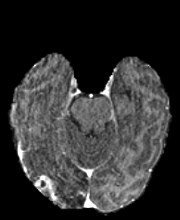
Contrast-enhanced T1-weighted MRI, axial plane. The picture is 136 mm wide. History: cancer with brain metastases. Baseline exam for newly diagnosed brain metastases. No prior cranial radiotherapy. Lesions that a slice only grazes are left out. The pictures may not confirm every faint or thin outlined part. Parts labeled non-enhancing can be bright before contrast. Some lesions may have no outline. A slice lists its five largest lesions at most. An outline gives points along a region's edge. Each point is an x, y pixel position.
- There is a surgical cavity in the right parieto-occipital region, 22 × 14 mm on this slice. Position: outline 43,181 46,182 48,188 51,187 51,183 56,184 58,188 57,194 60,199 60,205 53,204 45,195 43,195 37,188 40,187.
- Enhancement along the surgical cavity, 14 × 13 mm in two parts, lies in the right temporo-occipital region. Location in the picture: parts at outline 43,174 51,179 51,188 47,188 46,184 44,181 40,188 35,188 34,183 40,178 38,176 41,176 and outline 35,177 37,177 37,179 35,179.